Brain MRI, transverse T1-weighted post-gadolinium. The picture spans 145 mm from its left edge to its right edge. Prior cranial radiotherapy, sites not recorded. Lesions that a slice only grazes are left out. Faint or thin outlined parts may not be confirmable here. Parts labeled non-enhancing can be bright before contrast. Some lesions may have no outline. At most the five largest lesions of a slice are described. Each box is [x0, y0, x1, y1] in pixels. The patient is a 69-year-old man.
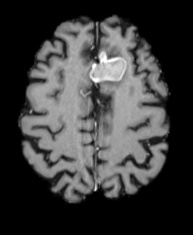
- A metastasis, 30 × 27 mm, lies in the left frontal lobe. It has a part labeled non-enhancing. Location in the picture: box [90, 50, 127, 83].